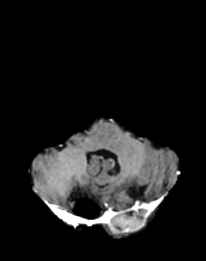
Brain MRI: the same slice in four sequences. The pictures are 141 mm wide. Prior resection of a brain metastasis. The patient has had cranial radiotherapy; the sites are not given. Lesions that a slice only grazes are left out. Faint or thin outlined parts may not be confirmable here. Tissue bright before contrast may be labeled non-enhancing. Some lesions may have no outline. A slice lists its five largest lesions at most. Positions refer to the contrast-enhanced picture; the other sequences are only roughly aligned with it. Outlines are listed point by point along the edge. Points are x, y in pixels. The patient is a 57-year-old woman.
Post-contrast T1-weighted image.
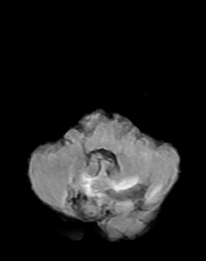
T2 FLAIR image.
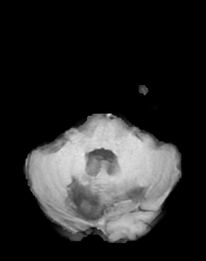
Pre-contrast T1-weighted image.
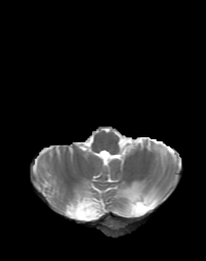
T2-weighted image.
Findings: There is a surgical cavity in the right posterior fossa, 29 × 24 mm on this slice. T2/FLAIR-bright signal of 22 × 18 mm, edema or treatment change, borders it. Position: parts at outline 80,188 89,196 97,196 106,203 108,212 101,219 97,221 75,219 65,211 69,202 67,198 72,191 and outline 137,184 140,185 145,184 147,186 144,192 143,196 145,200 143,200 138,207 134,207 132,205 127,208 133,202 133,200 131,198 129,198 127,195 127,190 128,188 133,187.
Impression: Surgical cavity.